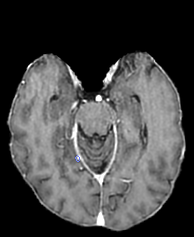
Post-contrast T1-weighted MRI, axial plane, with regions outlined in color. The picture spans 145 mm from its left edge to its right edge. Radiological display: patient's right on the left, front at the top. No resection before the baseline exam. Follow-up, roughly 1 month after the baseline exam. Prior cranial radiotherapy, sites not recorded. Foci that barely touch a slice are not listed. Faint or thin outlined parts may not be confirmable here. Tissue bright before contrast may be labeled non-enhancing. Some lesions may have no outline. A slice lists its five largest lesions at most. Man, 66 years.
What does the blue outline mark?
An enhancing nodule near the tentorium on the right measures 4 mm.